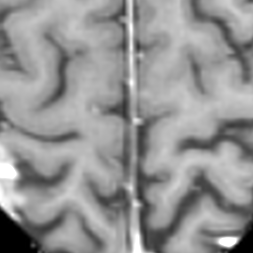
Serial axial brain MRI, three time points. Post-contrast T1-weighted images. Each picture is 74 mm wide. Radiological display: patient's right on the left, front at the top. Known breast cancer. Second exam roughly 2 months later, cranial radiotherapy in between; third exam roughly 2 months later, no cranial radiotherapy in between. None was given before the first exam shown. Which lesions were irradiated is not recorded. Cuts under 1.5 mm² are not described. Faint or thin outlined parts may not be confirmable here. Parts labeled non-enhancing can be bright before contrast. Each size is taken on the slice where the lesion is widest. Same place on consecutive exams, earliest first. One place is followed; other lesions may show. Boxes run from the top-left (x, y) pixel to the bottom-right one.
First exam: 4 mm, 0.02 mL, faint, box (140, 92) to (149, 97).
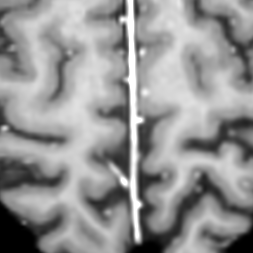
Second exam: 3 mm, 0.01 mL, faint, box (141, 90) to (148, 95).
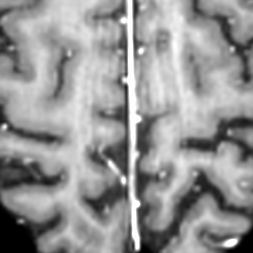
Third exam: no lesion outlined at this place.
The images follow a metastasis in the paramedian frontal region. On the second exam, it measures 3 mm against 4 mm before (volume 0.02 to 0.01 mL). On the third exam, it is not outlined any more (3 mm before).